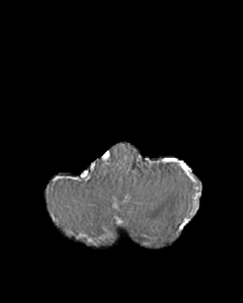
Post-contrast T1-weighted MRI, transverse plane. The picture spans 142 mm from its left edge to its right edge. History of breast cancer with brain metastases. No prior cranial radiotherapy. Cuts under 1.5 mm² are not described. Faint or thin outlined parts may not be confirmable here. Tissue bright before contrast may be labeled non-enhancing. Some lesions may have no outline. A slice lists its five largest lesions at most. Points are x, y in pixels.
Postoperative cavity in the left cerebellar hemisphere, 10 × 4 mm. Position: (180, 227).